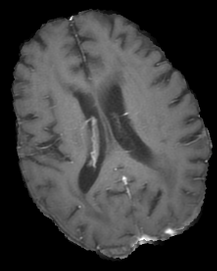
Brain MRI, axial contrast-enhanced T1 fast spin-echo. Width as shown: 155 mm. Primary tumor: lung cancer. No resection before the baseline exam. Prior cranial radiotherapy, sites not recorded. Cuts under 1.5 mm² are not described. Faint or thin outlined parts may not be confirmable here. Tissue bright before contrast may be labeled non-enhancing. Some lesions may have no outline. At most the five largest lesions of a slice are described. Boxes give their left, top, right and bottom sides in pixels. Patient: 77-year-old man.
Findings: There is a metastasis in the left occipital lobe, measuring 10 × 5 mm in two parts. Location in the picture: parts at box left=165, top=239, right=168, bottom=241 and box left=166, top=228, right=173, bottom=234.
Impression: Enhancing metastasis in the left occipital lobe.